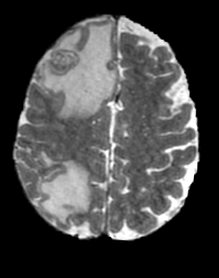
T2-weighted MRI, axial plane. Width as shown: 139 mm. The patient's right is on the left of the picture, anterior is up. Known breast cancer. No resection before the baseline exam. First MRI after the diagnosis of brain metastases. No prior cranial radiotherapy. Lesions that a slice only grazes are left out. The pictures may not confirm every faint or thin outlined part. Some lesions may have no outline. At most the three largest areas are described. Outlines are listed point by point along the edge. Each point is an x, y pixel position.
Edema of 71 × 49 mm surrounds a 20 × 18 mm lesion in the right frontal lobe. Extent of the bright signal: outline (104, 20) (114, 22) (115, 51) (109, 66) (117, 74) (115, 92) (95, 115) (58, 118) (58, 104) (41, 84) (41, 65) (47, 59) (56, 74) (66, 75) (76, 64) (78, 55) (73, 50) (52, 52) (52, 48) (68, 32). Bright signal of 51 × 41 mm, in keeping with edema, lies around a 7 × 5 mm lesion in the right parietal lobe. Extent of the bright signal: outline (35, 152) (46, 153) (56, 161) (80, 162) (87, 168) (94, 191) (93, 205) (87, 214) (72, 213) (62, 225) (40, 212) (36, 206) (37, 181) (62, 168) (58, 166) (34, 169), leaving out outline (49, 181) (56, 181) (57, 186) (49, 187) (48, 186).